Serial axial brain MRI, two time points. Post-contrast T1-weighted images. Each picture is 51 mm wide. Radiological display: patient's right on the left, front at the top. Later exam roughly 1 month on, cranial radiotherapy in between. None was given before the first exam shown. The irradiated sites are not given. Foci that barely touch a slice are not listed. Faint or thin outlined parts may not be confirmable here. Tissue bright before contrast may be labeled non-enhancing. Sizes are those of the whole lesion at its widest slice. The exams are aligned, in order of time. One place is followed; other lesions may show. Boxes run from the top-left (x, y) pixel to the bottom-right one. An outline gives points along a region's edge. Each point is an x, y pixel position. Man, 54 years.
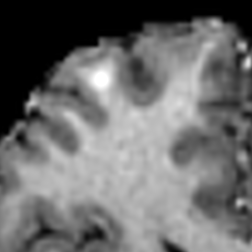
First exam: 7 × 5 mm, 0.08 mL, outline 100,61 108,61 113,71 107,92 97,92 85,80 85,72.
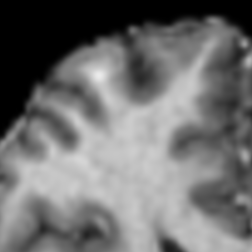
Second exam: 3 mm, 0.01 mL, box (88, 71) to (102, 82).
- The images follow a lesion in the right frontal lobe.
- On the second exam, it decreased from 7 to 3 mm (volume 0.08 to 0.01 mL).